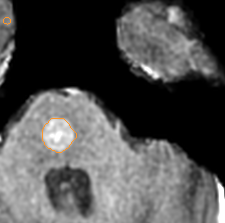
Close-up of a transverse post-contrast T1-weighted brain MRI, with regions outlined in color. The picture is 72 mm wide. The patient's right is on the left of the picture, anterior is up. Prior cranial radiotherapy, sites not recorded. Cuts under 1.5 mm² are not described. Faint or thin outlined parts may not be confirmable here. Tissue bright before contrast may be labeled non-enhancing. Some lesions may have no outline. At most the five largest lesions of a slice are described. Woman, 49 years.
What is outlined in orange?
In the right temporal region there is a poorly enhancing lesion, 2 mm. A metastasis, 11 × 11 mm, lies in the brainstem.